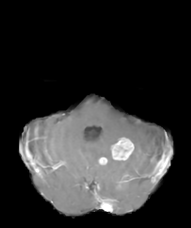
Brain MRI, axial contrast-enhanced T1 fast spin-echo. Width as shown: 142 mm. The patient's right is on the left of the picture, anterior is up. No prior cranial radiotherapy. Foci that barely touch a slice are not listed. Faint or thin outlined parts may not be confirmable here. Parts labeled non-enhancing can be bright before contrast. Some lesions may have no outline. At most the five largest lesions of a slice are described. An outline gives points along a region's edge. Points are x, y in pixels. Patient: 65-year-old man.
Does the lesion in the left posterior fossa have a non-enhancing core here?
Yes, a non-enhancing core is outlined in it.
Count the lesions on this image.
Two: 8 × 8 mm in the left medial cerebellum and 20 × 17 mm in the left posterior fossa.
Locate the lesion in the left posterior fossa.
Outline 120,137 127,137 131,139 134,143 133,153 125,161 118,161 116,159 112,159 110,152 108,150 110,145.